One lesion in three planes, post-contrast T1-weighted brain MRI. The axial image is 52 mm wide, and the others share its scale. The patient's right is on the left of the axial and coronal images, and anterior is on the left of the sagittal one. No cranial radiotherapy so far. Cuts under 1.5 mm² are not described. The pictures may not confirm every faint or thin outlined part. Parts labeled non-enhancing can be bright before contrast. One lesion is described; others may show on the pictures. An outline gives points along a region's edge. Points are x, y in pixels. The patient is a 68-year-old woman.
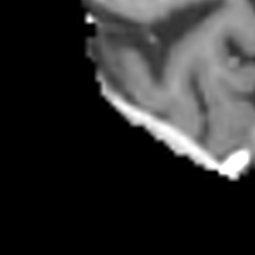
Axial: 34 mm long and up to 5 mm thick, outline 96,68 105,72 106,79 129,101 144,105 150,112 180,126 190,139 214,150 229,169 222,173 208,171 154,139 145,127 131,126 105,100 101,84 95,80.
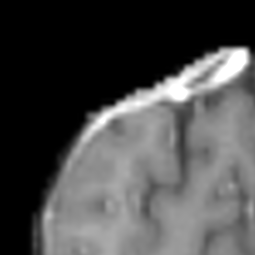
Coronal: 33 mm long and up to 4 mm thick, outline 220,47 232,48 227,61 211,65 203,78 187,82 162,102 139,106 135,112 125,113 121,119 109,123 85,118 87,112 102,112 106,106 123,101 138,88 178,77 186,64 202,60.
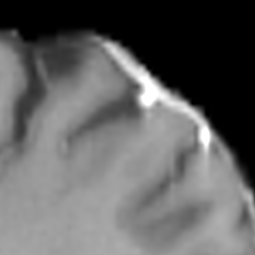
Sagittal: 30 mm long and up to 4 mm thick, outline 85,29 94,30 98,36 112,37 118,46 128,47 153,77 183,95 205,117 186,119 178,106 163,104 151,89 130,81 123,65 115,63 89,37 82,36.
Findings: There is a thin, surface-based enhancing metastasis over the right parietal region. It extends over 34 mm in the axial plane and 19 mm in height; volume 1.5 mL.